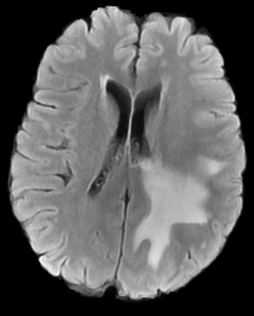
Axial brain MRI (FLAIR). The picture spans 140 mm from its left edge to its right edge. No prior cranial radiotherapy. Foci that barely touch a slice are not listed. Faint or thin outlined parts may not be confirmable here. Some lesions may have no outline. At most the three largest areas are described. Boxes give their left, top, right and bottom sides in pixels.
Edema of 61 × 44 mm is seen at this level, with no outlined lesion in it. Extent of the bright signal: box left=134, top=161, right=209, bottom=270. Edema of 14 × 10 mm is seen at this level, with no outlined lesion in it. Extent of the bright signal: box left=199, top=159, right=224, bottom=176.